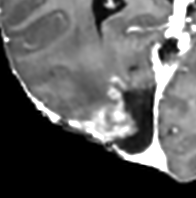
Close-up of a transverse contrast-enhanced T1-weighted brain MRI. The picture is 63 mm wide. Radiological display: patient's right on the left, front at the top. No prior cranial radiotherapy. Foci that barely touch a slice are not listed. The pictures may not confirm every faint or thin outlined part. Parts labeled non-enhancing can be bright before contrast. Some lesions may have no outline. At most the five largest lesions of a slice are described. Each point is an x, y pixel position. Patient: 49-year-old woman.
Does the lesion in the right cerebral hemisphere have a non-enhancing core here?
No non-enhancing core is outlined in it.
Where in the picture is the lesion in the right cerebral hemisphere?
(121, 125).
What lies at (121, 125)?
There is enhancing tissue at the cavity margin in the right cerebral hemisphere, measuring 20 × 13 mm.